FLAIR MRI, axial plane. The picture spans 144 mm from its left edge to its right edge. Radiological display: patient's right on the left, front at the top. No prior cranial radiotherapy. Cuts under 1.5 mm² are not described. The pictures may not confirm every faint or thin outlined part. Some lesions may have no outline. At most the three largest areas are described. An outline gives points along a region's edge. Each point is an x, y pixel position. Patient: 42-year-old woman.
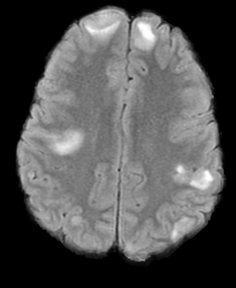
- Confluent edema of 22 × 18 mm surrounds two lesions, the largest 2 mm in the right frontal lobe. Extent of the bright signal: outline 104,10 116,14 121,24 107,40 98,40 85,30 83,23 87,18 94,21.
- Bright signal of 22 × 16 mm, in keeping with edema, lies around a 3 mm lesion in the right frontal lobe. Extent of the bright signal: outline 67,130 81,130 83,141 77,151 62,156 50,148 48,135 53,132 60,134.
- Edema of 19 × 15 mm is seen at this level, with no outlined lesion in it. Extent of the bright signal: outline 140,20 149,22 157,35 157,42 150,50 142,50 134,45 135,24.